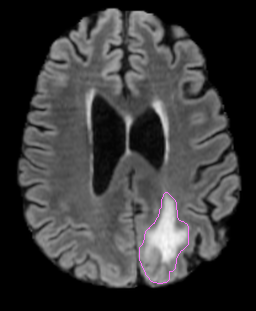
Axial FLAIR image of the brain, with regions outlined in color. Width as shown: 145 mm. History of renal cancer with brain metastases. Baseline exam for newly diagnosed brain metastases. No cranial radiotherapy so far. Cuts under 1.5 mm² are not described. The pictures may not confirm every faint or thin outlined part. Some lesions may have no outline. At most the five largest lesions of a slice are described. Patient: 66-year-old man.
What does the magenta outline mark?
Edema, covering 8.2 cm² of this slice.